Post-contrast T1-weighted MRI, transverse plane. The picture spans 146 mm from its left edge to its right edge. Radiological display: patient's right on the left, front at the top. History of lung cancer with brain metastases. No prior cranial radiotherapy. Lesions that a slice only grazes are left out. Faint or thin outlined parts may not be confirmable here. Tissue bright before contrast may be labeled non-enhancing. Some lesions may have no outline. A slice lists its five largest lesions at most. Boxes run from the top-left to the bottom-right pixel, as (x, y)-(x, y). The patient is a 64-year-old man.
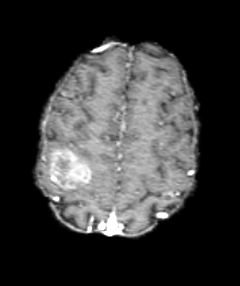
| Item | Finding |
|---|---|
| Lesions on this slice | 2 |
| Lesion 1 | metastasis in the right frontoparietal region, 29 × 24 mm, with a part labeled non-enhancing; box (49, 149)-(92, 191) |
| Lesion 2 | lesion in the left frontoparietal region, 9 × 8 mm; box (162, 192)-(174, 204) |